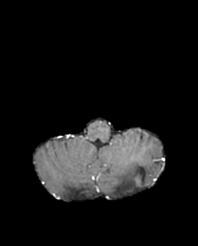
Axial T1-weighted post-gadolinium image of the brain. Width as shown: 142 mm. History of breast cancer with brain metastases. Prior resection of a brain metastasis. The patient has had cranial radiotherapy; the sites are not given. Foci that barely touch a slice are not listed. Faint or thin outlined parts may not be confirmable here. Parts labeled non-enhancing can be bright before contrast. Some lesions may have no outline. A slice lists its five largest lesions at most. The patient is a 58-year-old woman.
There is a surgical cavity in the right posterior fossa, 18 × 14 mm on this slice. Postoperative cavity in the left cerebellar hemisphere, 30 × 17 mm.